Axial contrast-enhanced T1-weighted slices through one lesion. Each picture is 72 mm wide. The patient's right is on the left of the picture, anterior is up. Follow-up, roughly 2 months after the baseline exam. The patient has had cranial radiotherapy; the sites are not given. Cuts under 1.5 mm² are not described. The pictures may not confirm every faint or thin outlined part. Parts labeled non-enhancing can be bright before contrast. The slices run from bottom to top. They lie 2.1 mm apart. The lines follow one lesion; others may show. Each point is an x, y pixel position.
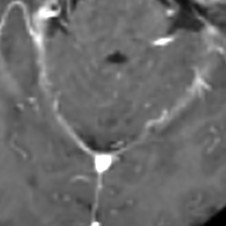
Slice 1: the lesion has no outline here.
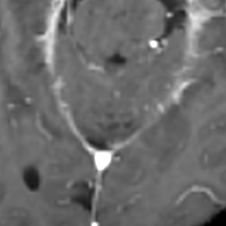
Slice 2: 6 × 3 mm, faint, (93, 67).
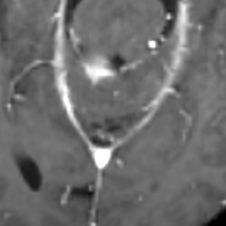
Slice 3: 11 × 10 mm, (96, 69).
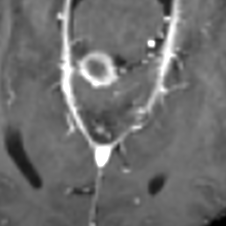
Slice 4: 15 × 13 mm, with a non-enhancing core, (96, 68).
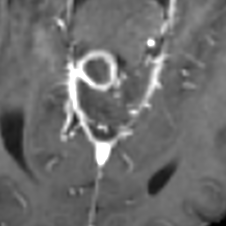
Slice 5: 16 × 14 mm, with a non-enhancing core, (97, 69).
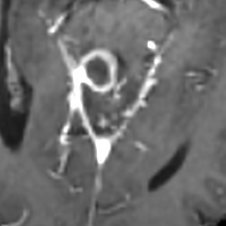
Slice 6: 15 × 15 mm, with a non-enhancing core, (98, 69).
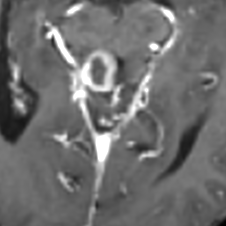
Slice 7: 15 × 14 mm, with a non-enhancing core, (96, 70).
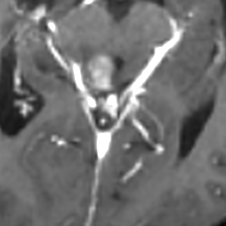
Slice 8: 13 × 11 mm, (101, 66).
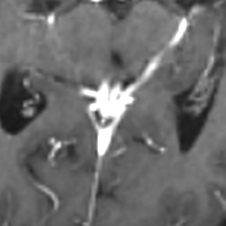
Slice 9: the lesion has no outline here.
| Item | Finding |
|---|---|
| Lesion | metastatic lesion in the right posterior fossa |
| Size | 16 × 14 mm axial, 15 mm high, 1.5 mL |
| Non-enhancing core | 17% |